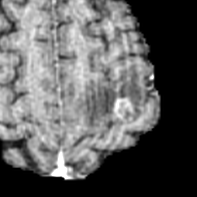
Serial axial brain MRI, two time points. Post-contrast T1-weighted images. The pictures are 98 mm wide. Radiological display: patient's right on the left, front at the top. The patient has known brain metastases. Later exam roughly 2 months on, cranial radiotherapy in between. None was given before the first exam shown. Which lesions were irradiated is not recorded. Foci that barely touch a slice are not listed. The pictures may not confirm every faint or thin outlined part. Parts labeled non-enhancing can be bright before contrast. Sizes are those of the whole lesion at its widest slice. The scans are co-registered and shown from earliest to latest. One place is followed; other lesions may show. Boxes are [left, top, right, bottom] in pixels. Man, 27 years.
First exam: 13 × 12 mm, 0.81 mL, box [113, 98, 133, 121].
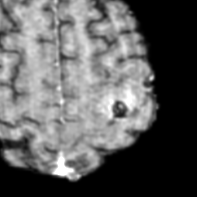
Second exam: 23 × 17 mm, 4.0 mL, box [96, 86, 140, 121].
- A lesion in the left frontoparietal region is followed.
- On the second exam, it increased from 13 to 23 mm (volume 0.81 to 4.0 mL).